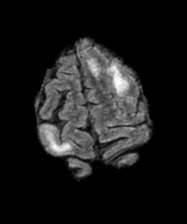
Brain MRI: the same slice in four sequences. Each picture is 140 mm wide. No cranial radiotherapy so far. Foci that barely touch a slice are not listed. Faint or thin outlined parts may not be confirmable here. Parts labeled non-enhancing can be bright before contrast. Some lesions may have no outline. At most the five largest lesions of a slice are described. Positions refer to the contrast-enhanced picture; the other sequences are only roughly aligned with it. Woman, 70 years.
T2 FLAIR image.
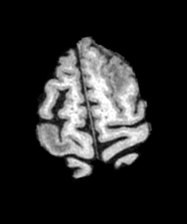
Pre-contrast T1-weighted image.
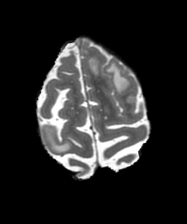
T2-weighted image.
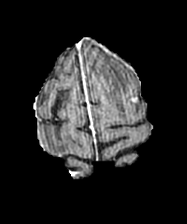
T1-weighted post-gadolinium image.
- A metastasis, 5 × 5 mm, lies in the left frontal lobe.